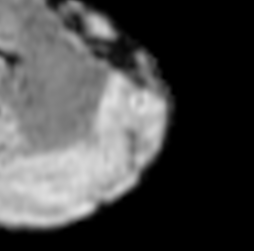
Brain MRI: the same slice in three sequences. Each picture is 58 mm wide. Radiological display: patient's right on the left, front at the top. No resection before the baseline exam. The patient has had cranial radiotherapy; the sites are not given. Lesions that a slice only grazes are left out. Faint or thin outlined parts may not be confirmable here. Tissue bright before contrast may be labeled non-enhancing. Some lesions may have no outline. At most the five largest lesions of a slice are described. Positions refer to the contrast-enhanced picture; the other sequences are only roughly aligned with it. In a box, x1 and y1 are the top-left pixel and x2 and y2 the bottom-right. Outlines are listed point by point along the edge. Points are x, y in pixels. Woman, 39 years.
FLAIR image.
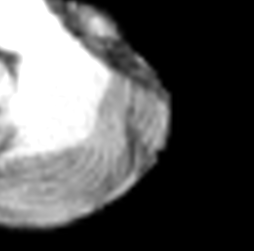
Unenhanced T1-weighted image.
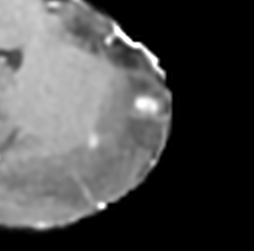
Post-contrast T1-weighted image.
- An enhancing nodule, 3 mm, lies in the left cerebellar hemisphere. Location in the picture: box x1=88 y1=133 x2=98 y2=147.
- A metastasis in the left cerebellar hemisphere measures 6 × 5 mm. Position: outline 145,93 161,103 154,115 142,116 135,106 135,99.